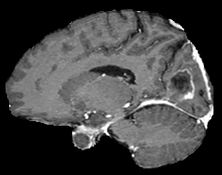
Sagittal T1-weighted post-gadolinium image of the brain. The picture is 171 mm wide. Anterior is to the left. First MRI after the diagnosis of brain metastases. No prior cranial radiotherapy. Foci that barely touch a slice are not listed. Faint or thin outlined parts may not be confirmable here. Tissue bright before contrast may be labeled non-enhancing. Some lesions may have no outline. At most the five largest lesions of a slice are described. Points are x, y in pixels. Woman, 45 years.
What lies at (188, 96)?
In the right parieto-occipital region there is enhancing tissue at the cavity margin, 27 × 25 mm in two parts.